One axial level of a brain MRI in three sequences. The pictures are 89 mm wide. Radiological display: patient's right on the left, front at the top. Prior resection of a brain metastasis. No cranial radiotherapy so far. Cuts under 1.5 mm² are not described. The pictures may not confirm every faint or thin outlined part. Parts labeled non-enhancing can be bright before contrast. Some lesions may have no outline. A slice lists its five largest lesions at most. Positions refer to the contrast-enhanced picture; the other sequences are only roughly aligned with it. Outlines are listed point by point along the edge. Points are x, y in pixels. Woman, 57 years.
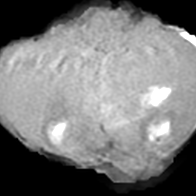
Pre-contrast T1-weighted image.
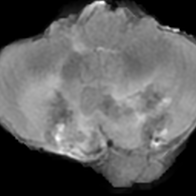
T2 FLAIR image.
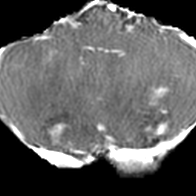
T1-weighted post-gadolinium image.
- Postoperative cavity in the medial cerebellum, mostly on the right, 26 × 14 mm. T2/FLAIR-bright signal of 31 × 18 mm, edema or treatment change, borders it. Position: largest parts at outline 60,118 76,124 86,134 96,127 101,135 98,145 89,151 78,152 60,143 51,146 44,136 44,128 48,121 and outline 151,84 164,84 172,89 169,102 158,109 149,109 139,103 140,95 and outline 152,113 160,116 163,122 169,119 172,130 169,135 161,135 152,144 141,136 140,127.